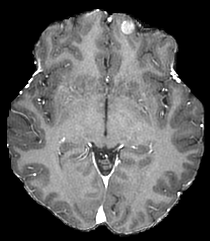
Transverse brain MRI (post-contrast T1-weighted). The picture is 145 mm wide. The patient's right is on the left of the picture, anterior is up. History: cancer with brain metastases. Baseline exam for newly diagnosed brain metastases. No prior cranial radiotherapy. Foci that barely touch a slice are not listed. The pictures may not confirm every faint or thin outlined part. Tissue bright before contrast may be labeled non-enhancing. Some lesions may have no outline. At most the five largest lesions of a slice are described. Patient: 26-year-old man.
- In the left frontal lobe there is an enhancing lesion, 10 × 10 mm.